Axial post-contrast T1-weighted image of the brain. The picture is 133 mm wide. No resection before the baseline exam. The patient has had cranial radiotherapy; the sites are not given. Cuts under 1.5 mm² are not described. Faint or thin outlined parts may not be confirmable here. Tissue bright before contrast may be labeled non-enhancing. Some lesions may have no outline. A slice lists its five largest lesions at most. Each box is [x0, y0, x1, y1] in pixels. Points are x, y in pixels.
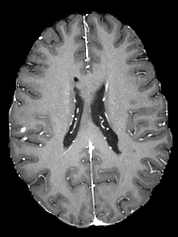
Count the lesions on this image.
Two: 6 × 4 mm in the right temporoparietal region and 2 mm in the left occipital lobe.
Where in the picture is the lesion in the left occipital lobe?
Box [107, 213, 109, 216].